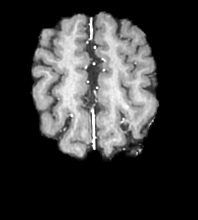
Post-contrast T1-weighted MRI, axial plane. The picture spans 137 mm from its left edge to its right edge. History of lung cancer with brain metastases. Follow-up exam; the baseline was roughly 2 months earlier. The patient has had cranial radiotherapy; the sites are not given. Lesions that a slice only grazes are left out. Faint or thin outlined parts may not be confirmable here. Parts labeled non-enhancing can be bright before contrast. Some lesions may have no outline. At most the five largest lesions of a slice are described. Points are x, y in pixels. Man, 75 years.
- A lesion, 11 × 10 mm, lies in the left frontal lobe. In the picture: (124, 125).